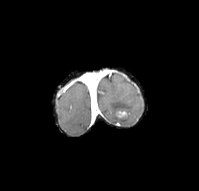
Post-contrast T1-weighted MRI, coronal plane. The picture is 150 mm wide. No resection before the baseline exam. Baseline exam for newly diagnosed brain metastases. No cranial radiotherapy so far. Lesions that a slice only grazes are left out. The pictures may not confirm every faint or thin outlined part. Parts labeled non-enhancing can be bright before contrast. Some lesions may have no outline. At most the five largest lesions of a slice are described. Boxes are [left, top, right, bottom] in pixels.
Findings: There is a metastasis in the left occipital lobe, measuring 10 × 8 mm. In the picture: box [116, 110, 128, 120].
Impression: Metastatic lesion in the left occipital lobe.